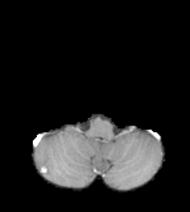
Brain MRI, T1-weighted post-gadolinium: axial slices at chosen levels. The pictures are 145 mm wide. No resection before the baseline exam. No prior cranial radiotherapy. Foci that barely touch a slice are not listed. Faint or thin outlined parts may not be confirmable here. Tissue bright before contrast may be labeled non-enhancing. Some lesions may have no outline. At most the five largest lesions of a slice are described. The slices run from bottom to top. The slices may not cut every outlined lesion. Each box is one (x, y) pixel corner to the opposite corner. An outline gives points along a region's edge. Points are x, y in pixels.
Slice 1: Metastasis in the right cerebellar hemisphere, 6 × 6 mm, (43, 170).
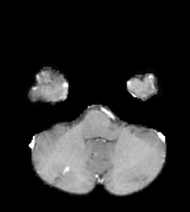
Slice 2: Metastasis in the right cerebellar hemisphere, 8 × 5 mm, (66, 169).
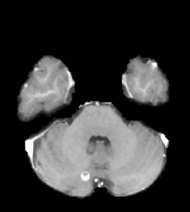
Slice 3: Enhancing metastasis in the right cerebellar hemisphere, 9 × 8 mm, (85, 175).
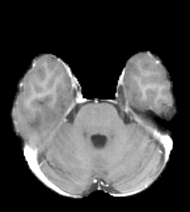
Slice 4: Poorly enhancing lesion in the right temporal region, 4 mm, (15, 122); lesion in the left cerebellar hemisphere, 2 mm, (139, 147).
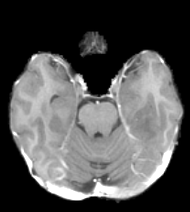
Slice 5: Poorly enhancing lesion in the right temporo-occipital region, 10 × 8 mm, (57, 171); faint lesion near the tentorium on the right, 4 mm, (65, 150).
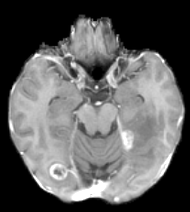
Slice 6: Enhancing lesion in the right temporo-occipital region, 16 × 13 mm, (57, 171); enhancing lesion near the tentorium on the left, 6 × 6 mm, (116, 199); enhancing metastasis near the tentorium on the left, 16 × 12 mm, (128, 137).
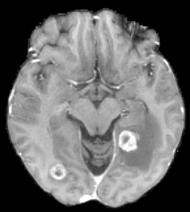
Slice 7: Enhancing metastasis in the right temporo-occipital region, 14 × 13 mm, (58, 172); metastasis near the tentorium on the left, 19 × 19 mm, (127, 140).
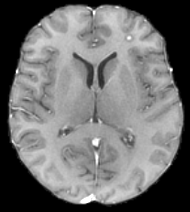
Slice 8: Enhancing lesion in the left frontal lobe, 5 mm, (128, 37).
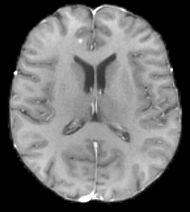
Slice 9: Enhancing metastasis in the right frontal lobe, 4 mm, (80, 40).
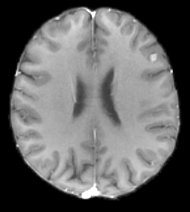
Slice 10: Metastasis in the left frontal lobe, 8 × 6 mm, (152, 57).
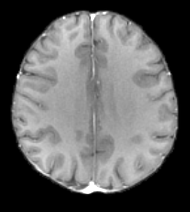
Slice 11: Lesion near the midline, 4 mm, (98, 82); faint lesion in the left parietal lobe, 3 mm, (153, 148).
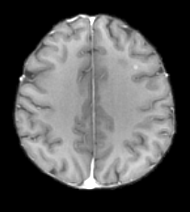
Slice 12: Poorly enhancing lesion in the left frontal lobe, 5 mm, (135, 66).
Findings: Outlined metastases on these slices: 15. The largest by volume, 19 × 19 mm, is near the tentorium on the left.
Impression: Multiple brain metastases.